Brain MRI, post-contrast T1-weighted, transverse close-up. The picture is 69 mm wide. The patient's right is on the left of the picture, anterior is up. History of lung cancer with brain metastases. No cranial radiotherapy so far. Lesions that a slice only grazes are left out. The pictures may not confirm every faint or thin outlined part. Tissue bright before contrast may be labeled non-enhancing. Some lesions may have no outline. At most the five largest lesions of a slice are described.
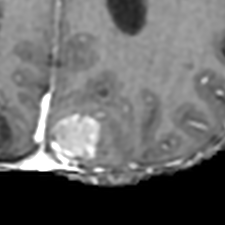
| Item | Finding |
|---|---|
| Lesion 1 | enhancing mass in the left parieto-occipital region, 18 × 17 mm |